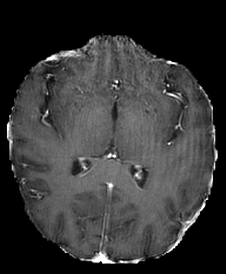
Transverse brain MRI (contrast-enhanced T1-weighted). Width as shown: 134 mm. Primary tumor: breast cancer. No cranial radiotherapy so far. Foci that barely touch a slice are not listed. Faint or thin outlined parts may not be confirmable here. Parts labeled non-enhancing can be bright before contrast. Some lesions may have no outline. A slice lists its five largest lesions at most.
Findings: This slice shows two metastases. Over the right cerebral hemisphere there is a sheet-like enhancing lesion, 33 mm from end to end in two parts. There is a thin, surface-based enhancing metastasis over the left cerebral hemisphere, measuring 96 mm from end to end in five parts.
Impression: Multiple brain metastases.